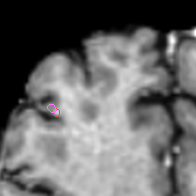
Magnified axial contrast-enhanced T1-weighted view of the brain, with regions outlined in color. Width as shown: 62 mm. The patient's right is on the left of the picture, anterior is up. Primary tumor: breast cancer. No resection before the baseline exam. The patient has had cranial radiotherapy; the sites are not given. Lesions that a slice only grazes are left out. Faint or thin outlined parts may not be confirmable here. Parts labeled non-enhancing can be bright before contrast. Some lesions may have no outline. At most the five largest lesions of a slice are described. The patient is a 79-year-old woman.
Red: tumor; magenta: non-enhancing core.
- There is a metastatic lesion in the right frontal lobe, measuring 4 mm. A rim of enhancement surrounds a non-enhancing core.